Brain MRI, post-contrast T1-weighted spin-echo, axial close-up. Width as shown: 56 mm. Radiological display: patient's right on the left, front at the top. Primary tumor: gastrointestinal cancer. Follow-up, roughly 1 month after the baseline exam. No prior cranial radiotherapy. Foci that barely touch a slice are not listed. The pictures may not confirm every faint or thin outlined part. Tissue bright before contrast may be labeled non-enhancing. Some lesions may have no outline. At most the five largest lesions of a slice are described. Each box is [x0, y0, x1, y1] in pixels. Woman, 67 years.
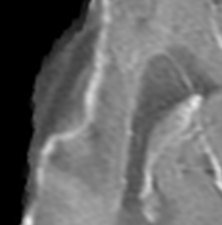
- Postoperative cavity in the right temporal lobe, 36 × 19 mm. Position: box [52, 55, 128, 198].